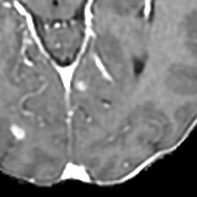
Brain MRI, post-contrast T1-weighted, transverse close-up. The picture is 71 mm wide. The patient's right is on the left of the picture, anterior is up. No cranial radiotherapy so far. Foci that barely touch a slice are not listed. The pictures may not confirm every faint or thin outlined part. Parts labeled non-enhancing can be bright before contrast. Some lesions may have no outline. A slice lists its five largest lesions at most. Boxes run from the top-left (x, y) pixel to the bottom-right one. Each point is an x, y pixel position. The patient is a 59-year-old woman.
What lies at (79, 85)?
There is an enhancing nodule in the paramedian parieto-occipital region, measuring 5 mm.
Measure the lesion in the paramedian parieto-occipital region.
About 5 mm.